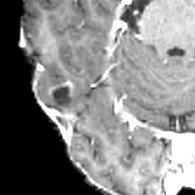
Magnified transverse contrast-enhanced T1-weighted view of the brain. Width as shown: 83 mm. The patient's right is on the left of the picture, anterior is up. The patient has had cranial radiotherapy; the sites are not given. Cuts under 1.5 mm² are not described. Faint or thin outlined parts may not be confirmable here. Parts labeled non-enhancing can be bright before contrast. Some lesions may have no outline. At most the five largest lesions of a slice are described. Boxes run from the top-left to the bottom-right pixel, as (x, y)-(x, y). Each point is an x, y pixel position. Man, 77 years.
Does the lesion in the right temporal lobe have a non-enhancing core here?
No non-enhancing core is outlined in it.
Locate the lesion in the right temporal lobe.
Box (49, 80)-(76, 97).